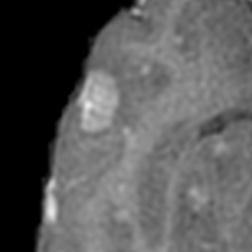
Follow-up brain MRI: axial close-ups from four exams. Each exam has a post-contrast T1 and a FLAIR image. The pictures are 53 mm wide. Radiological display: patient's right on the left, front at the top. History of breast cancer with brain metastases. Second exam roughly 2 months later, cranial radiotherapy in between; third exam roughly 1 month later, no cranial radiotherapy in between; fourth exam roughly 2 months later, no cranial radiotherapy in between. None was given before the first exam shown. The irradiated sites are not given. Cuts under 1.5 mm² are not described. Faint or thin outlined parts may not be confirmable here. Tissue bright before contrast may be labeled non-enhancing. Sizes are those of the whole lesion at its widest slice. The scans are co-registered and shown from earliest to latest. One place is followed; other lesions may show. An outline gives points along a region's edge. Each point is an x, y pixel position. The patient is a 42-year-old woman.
First exam: 14 × 9 mm, 0.70 mL, outline 94,71 113,77 121,92 121,104 115,110 111,126 91,133 81,128 78,96 85,79.
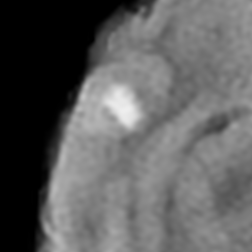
First exam, FLAIR: edema 12 × 7 mm at this level, 0.68 mL in all.
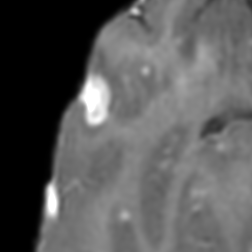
Second exam: 12 × 8 mm, 0.41 mL, outline 89,75 104,75 111,86 110,118 99,129 85,124 84,110 77,103.
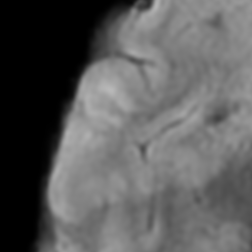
Second exam, FLAIR: edema 7 × 4 mm at this level, 0.23 mL in all.
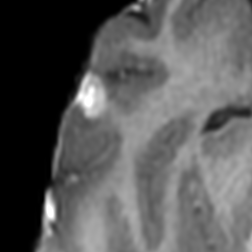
Third exam: 10 × 7 mm, 0.25 mL, outline 86,71 100,75 108,87 108,106 92,119 75,101.
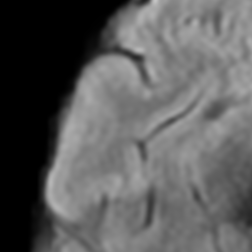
Third exam, FLAIR: no edema outlined at this level.
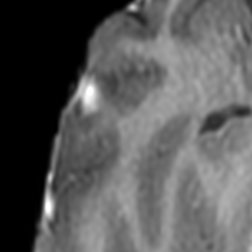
Fourth exam: 8 × 5 mm, 0.12 mL, outline 91,77 101,86 102,104 86,115 78,100 78,86.
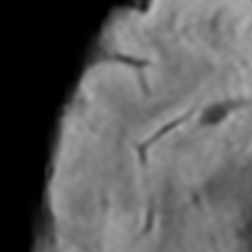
Fourth exam, FLAIR: no edema outlined at this level.
Findings: The images follow a metastasis in the right temporal lobe. On the second exam, it measures 12 mm against 14 mm before (volume 0.70 to 0.41 mL). On the third exam, it measures 10 mm, previously 12 mm (volume 0.41 to 0.25 mL). On the fourth exam, it decreased from 10 to 8 mm (volume 0.25 to 0.12 mL). Over the same time the edema decreased from 0.68 to 0.002 mL.
Impression: Smaller lesion in the right temporal lobe.